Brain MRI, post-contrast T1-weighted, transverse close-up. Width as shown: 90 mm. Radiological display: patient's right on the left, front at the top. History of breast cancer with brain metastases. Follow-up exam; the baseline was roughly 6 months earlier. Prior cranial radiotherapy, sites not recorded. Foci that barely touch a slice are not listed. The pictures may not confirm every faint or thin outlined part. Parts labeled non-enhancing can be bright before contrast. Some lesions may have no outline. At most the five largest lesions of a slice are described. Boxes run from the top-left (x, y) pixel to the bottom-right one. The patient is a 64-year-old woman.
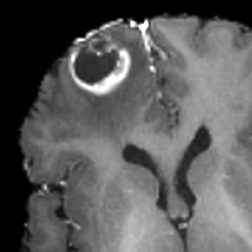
In the right frontal lobe there is a ring-enhancing lesion, 24 × 21 mm. A rim of enhancement surrounds a non-enhancing core. Position: box (68, 35) to (131, 94).